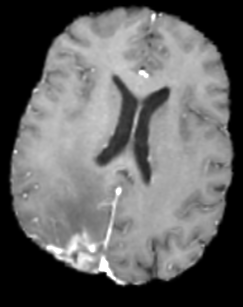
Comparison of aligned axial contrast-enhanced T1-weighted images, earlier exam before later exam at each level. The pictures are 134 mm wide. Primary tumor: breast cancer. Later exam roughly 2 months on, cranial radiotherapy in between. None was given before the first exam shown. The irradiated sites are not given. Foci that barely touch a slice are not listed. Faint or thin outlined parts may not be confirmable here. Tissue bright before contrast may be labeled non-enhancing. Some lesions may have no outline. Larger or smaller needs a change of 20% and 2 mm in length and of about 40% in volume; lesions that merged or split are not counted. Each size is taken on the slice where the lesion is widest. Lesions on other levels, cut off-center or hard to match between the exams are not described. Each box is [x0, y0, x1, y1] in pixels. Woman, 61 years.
Level 1, earlier: enhancement along the surgical cavity in the right parieto-occipital region, 33 mm, box [47, 230, 98, 268].
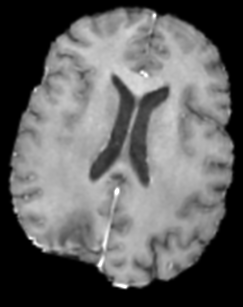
Level 1, later: the enhancing tissue at the cavity margin in the right parieto-occipital region decreased from 33 to 23 mm (volume 7.7 to 2.0 mL), parts at box [60, 238, 85, 257] and box [87, 241, 100, 253].
Outlined metastases on the whole exam apart from tissue at the site of surgery: none earlier, none now. Their total volume went from 0 to 0 mL. Among the lesions described: one smaller.